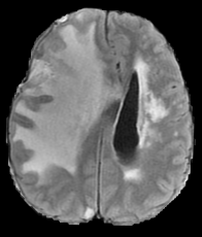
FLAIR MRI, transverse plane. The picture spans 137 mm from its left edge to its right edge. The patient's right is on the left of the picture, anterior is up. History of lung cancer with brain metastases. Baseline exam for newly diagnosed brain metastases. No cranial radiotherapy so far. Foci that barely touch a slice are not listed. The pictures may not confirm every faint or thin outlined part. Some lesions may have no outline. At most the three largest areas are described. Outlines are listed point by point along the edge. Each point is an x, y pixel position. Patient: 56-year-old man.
Findings: The surgical cavity in the right fronto-insular region is bordered by 124 × 58 mm of bright signal, edema or treatment change. Extent of the bright signal: (79, 91). An area of bright signal 9 × 8 mm across, edema or treatment change, touches no outlined lesion on this slice. Extent of the bright signal: outline (87, 207) (92, 208) (95, 211) (95, 215) (88, 220) (84, 218) (84, 210).
Impression: Perilesional edema or treatment change.